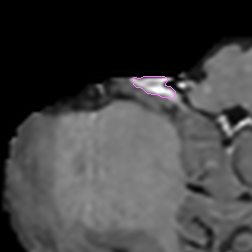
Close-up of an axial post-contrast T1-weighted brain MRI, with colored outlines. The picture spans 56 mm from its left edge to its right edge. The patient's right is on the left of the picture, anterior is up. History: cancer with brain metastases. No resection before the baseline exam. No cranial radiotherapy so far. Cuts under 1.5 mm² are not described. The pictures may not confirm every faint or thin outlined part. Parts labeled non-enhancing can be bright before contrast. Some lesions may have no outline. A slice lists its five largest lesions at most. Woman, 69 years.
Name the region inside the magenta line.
A thin, surface-based enhancing metastasis over the right cerebellar hemisphere measures 10 mm long and up to 4 mm thick.